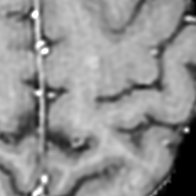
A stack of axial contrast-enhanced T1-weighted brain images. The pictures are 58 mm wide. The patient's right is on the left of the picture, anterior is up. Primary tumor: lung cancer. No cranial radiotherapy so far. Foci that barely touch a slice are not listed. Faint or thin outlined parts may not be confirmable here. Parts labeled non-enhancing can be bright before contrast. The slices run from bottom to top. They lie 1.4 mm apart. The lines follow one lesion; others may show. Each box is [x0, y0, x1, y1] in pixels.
Slice 1: the lesion has no outline here.
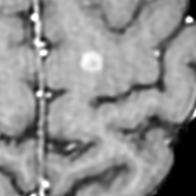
Slice 2: 8 × 7 mm, box [79, 51, 103, 75].
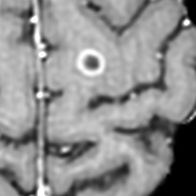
Slice 3: 10 × 9 mm, with a non-enhancing core, box [77, 49, 105, 77].
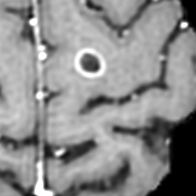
Slice 4: 11 × 10 mm, with a non-enhancing core, box [72, 49, 105, 80].
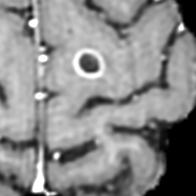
Slice 5: 11 × 10 mm, with a non-enhancing core, box [72, 49, 105, 80].
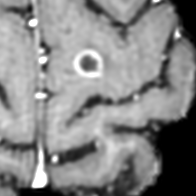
Slice 6: 10 × 9 mm, with a non-enhancing core, box [72, 51, 103, 80].
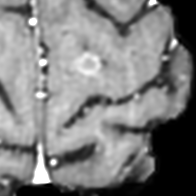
Slice 7: 8 × 8 mm, box [77, 51, 101, 75].
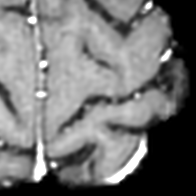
Slice 8: 6 × 4 mm, faint, box [82, 56, 96, 72].
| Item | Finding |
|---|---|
| Lesion | enhancing lesion in the left frontoparietal region |
| Size | 11 × 10 mm axial, 10 mm high, 0.53 mL |
| Non-enhancing core | 22% |